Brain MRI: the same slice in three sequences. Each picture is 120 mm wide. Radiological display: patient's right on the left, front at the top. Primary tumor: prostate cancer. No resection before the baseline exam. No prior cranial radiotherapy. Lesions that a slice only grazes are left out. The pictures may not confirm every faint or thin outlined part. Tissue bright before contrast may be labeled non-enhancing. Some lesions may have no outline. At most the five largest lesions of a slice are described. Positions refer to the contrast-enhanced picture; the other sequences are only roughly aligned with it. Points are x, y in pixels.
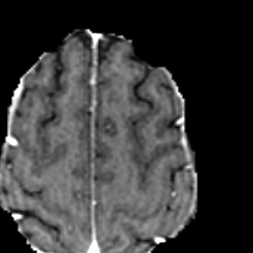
T1-weighted post-gadolinium image.
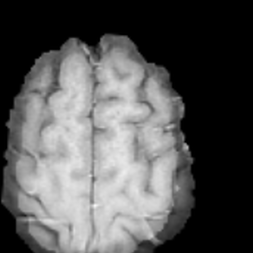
Unenhanced T1-weighted image.
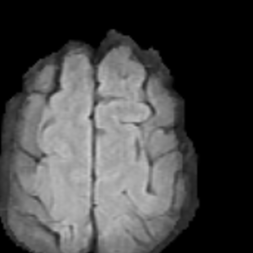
T2 FLAIR image.
Over the right frontal region there is a plaque-like enhancing deposit, 30 mm from end to end in two parts. In the picture: parts at (20, 89) and (8, 135). A sheet-like enhancing lesion, 10 mm long and up to 3 mm thick in the part shown, lies over the right frontoparietal region. Position: (29, 242). Over the left frontoparietal region there is a thin, surface-based enhancing metastasis, 80 mm long and up to 5 mm thick. Location in the picture: (182, 136).